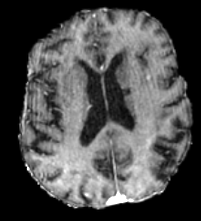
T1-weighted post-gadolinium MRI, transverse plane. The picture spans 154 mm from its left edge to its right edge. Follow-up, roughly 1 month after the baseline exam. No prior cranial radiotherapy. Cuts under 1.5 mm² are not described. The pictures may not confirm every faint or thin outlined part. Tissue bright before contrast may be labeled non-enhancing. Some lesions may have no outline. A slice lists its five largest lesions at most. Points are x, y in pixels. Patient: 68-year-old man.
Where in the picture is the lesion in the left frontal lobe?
(147, 77).
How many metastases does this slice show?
Three: 6 × 4 mm in the right parieto-occipital region, 2 mm in the left deep gray matter and 5 mm in the left frontal lobe.
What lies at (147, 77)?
In the left frontal lobe there is a metastasis, 5 mm.